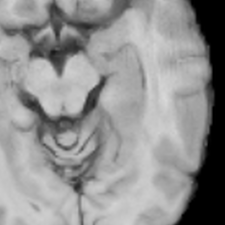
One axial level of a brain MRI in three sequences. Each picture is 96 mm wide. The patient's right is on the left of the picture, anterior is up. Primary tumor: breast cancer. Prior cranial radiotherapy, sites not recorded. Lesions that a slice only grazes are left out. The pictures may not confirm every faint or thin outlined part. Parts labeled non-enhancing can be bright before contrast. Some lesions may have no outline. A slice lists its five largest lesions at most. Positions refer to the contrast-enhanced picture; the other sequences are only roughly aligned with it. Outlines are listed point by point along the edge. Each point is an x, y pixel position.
Unenhanced T1-weighted image.
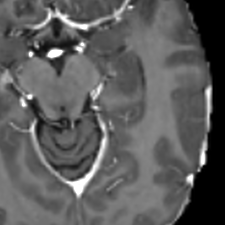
Post-contrast T1-weighted image.
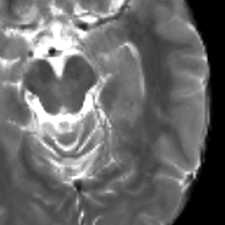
T2-weighted image.
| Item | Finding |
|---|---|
| Lesion 1 | thin, surface-based enhancing metastasis over the left cerebral hemisphere, 14 mm long and up to 3 mm thick in the part shown, faint; outline (186, 199) (190, 199) (191, 200) (191, 203) (189, 203) (187, 205) (187, 208) (185, 211) (185, 213) (180, 217) (180, 219) (177, 220) (175, 222) (175, 224) (170, 224) (172, 219) (175, 217) (177, 211) (180, 209) (180, 204) |
| Lesion 2 | metastatic lesion in the left temporal region, 9 × 2 mm; (205, 146) |